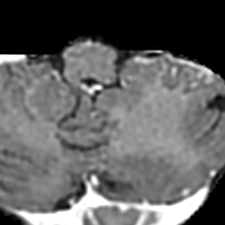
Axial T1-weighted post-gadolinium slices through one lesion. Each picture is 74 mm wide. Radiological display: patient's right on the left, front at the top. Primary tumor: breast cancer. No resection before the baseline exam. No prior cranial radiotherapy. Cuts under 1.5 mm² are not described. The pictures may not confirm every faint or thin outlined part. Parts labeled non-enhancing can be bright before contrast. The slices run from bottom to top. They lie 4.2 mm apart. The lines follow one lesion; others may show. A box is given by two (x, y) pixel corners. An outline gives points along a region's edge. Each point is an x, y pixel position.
Slice 1: the lesion has no outline here.
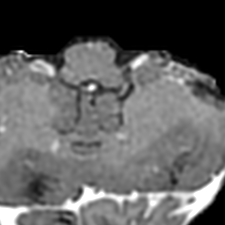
Slice 2: 2 mm, box (118, 133)-(125, 137).
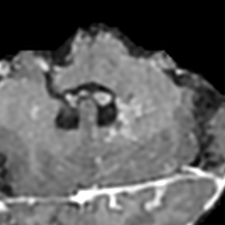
Slice 3: 37 × 14 mm in four parts, largest parts at outline (35, 105) (38, 105) (40, 107) (40, 111) (33, 117) (31, 115) (31, 111) and outline (110, 129) (114, 129) (116, 131) (116, 135) (108, 141) (106, 139) (110, 134) and outline (118, 100) (126, 105) (129, 105) (135, 100) (136, 104) (142, 107) (141, 114) (136, 116) (133, 110) (129, 111) (126, 115) (129, 119) (129, 124) (124, 124) (118, 119) (118, 115) (121, 111) (117, 104).
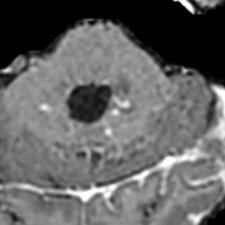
Slice 4: 30 × 13 mm in four parts, largest parts at outline (44, 104) (50, 106) (49, 112) (40, 110) (40, 106) and outline (108, 126) (113, 130) (111, 138) (104, 133) and outline (115, 97) (117, 97) (120, 101) (128, 101) (129, 102) (129, 107) (128, 108) (124, 108) (118, 105) (114, 101) (114, 98).
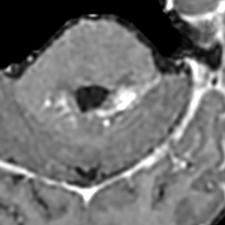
Slice 5: 38 × 14 mm in four parts, largest parts at outline (45, 99) (50, 100) (50, 105) (45, 107) (44, 106) (44, 100) and outline (61, 91) (65, 91) (68, 104) (72, 110) (65, 114) (62, 114) (63, 108) (55, 105) (55, 101) (61, 95) and outline (153, 80) (158, 80) (158, 84) (154, 84) (145, 95) (138, 93) (137, 103) (126, 108) (118, 116) (109, 117) (109, 125) (107, 127) (103, 125) (105, 118) (97, 116) (96, 111) (106, 111) (111, 108) (120, 87) (142, 86) (151, 84).
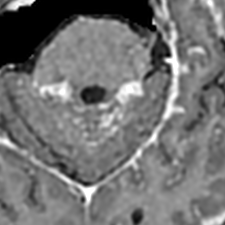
Slice 6: 37 × 18 mm in six parts, largest parts at outline (65, 81) (72, 90) (72, 96) (67, 101) (61, 101) (59, 95) (51, 95) (47, 91) (44, 96) (40, 95) (40, 87) (43, 84) (59, 84) and outline (115, 109) (122, 112) (123, 119) (119, 120) (116, 115) (109, 127) (101, 127) (101, 117) (112, 114) and outline (132, 80) (141, 82) (144, 94) (131, 95) (124, 106) (114, 96) (123, 84).
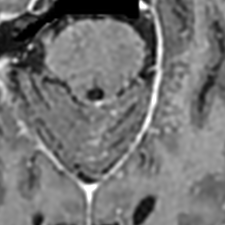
Slice 7: 4 mm, box (94, 101)-(105, 107).
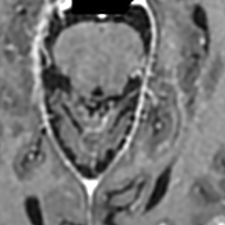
Slice 8: 3 mm, box (103, 116)-(108, 126).
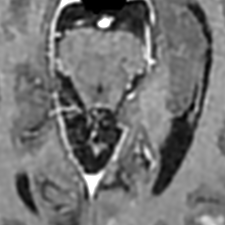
Slice 9: the lesion has no outline here.
Findings: There is an enhancing metastasis in the posterior fossa, near the midline. It measures 38 × 14 mm in the axial plane and 29 mm in total height, with a volume of 1.2 mL.